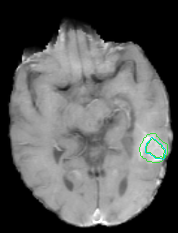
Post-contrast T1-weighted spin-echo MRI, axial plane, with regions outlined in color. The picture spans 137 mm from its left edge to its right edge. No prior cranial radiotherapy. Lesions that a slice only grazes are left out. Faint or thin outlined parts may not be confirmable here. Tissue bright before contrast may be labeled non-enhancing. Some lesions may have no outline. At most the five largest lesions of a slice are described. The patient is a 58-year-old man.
Green: tumor; cyan: surgical cavity.
- Postoperative cavity in the left temporal lobe, 19 × 14 mm.
- In the left temporal lobe there is enhancing tissue at the cavity margin, 23 mm long and up to 6 mm thick.